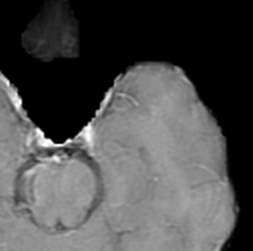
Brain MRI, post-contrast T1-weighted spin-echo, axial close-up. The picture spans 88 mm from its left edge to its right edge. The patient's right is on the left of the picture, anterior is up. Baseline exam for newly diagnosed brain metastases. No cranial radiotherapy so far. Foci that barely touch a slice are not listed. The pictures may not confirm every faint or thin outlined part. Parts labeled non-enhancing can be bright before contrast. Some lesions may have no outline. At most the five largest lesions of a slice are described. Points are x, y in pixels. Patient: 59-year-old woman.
Findings: A lesion, 3 mm, lies on the right. It barely stands out from the surrounding brain here. In the picture: (32, 149). A metastatic lesion, 6 × 3 mm, lies on the left. In the picture: (88, 136).
Impression: Multiple brain metastases.